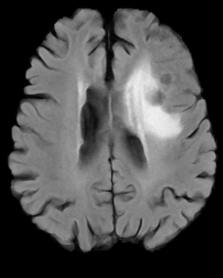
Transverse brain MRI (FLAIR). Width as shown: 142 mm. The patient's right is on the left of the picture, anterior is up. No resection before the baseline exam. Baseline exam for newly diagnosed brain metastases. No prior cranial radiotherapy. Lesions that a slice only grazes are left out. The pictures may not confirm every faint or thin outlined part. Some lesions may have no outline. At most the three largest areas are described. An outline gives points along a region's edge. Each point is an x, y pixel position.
- A lesion of 13 × 12 mm in the left frontal lobe has surrounding bright signal, in keeping with edema, over 58 × 36 mm. Extent of the bright signal: outline 145,55 150,58 152,71 165,84 176,86 168,110 181,114 182,132 164,146 148,137 142,140 124,121 124,87, except outline 150,86 157,86 164,92 163,102 157,106 151,105 147,98 147,92.